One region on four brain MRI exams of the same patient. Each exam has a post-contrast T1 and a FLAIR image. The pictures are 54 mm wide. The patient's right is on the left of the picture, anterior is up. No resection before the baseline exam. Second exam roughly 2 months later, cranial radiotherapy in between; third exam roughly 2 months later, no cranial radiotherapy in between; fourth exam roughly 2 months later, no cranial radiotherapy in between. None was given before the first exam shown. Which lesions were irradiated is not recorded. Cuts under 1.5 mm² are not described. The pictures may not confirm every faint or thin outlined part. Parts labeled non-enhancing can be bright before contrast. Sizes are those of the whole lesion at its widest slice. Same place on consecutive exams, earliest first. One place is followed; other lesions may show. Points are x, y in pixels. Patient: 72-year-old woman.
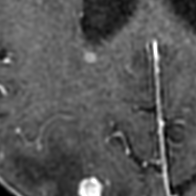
First exam: 4 mm, 0.03 mL, (90, 57).
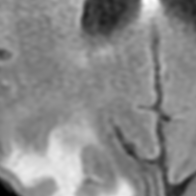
First exam, FLAIR: edema 5 × 3 mm at this level, 0.32 mL in all.
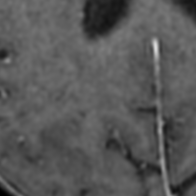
Second exam: no lesion outlined at this place.
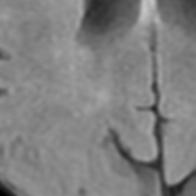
Second exam, FLAIR image.
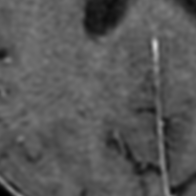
Third exam: no lesion outlined at this place.
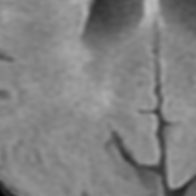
Third exam, FLAIR image.
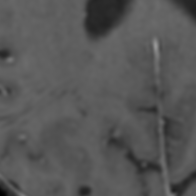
Fourth exam: no lesion outlined at this place.
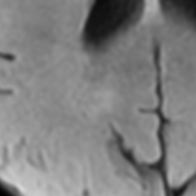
Fourth exam, FLAIR image.
- Target: a metastasis in the right parietal lobe.
- On the second exam, it is not outlined any more (4 mm before).
- On the third exam, it still has no outline.
- On the fourth exam, it still has no outline.